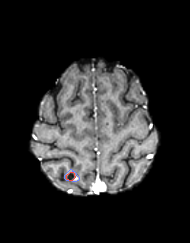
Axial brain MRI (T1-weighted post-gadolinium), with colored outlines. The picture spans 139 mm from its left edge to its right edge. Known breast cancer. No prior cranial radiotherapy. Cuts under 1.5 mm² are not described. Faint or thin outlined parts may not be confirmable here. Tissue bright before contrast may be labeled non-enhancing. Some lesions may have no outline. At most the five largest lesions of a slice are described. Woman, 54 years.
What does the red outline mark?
The non-enhancing core, 6 × 5 mm.
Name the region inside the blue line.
There is a ring-enhancing metastasis in the right parietal lobe, measuring 11 × 8 mm. It is ring-enhancing.